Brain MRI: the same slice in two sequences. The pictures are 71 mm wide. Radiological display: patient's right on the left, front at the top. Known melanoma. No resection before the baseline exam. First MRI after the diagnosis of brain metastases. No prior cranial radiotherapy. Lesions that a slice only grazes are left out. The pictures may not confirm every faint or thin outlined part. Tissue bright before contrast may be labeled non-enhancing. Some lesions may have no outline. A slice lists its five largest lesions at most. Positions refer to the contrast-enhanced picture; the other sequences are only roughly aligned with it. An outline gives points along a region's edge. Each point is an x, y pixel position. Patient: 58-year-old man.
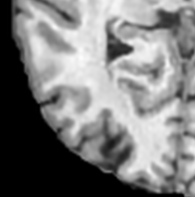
Pre-contrast T1-weighted image.
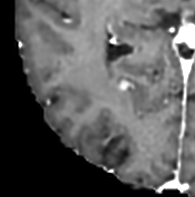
T1-weighted post-gadolinium image.
- There is an enhancing metastasis in the right parietal lobe, measuring 5 × 4 mm. Location in the picture: outline 122,78 130,83 126,93 117,90 119,81.